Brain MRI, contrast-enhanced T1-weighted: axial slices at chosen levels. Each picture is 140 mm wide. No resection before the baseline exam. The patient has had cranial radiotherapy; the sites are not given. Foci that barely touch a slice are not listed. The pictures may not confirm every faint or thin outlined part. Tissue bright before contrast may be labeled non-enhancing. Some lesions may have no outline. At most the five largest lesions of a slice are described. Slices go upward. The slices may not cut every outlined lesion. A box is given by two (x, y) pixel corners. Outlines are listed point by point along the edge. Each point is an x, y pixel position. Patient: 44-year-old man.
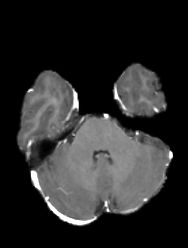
Slice 1: Surgical cavity in the left cerebellar hemisphere, 5 × 3 mm; (144, 191).
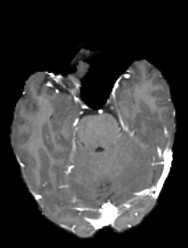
Slice 2: No metastasis recorded here.
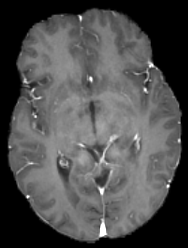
Slice 3: No metastasis is outlined at this level.
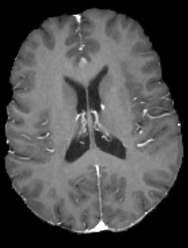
Slice 4: No metastasis is outlined at this level.
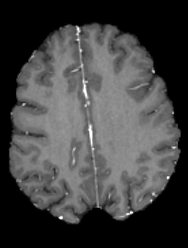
Slice 5: No lesion marked on this slice.
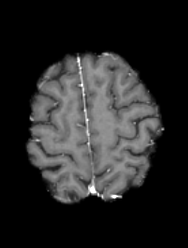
Slice 6: No metastasis recorded here.
{"metastases": "none outlined", "cavity": "in the left cerebellar hemisphere, 5 × 3 mm, with no outlined tumor touching it"}